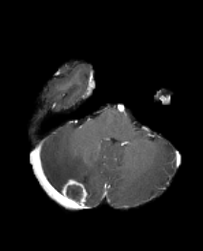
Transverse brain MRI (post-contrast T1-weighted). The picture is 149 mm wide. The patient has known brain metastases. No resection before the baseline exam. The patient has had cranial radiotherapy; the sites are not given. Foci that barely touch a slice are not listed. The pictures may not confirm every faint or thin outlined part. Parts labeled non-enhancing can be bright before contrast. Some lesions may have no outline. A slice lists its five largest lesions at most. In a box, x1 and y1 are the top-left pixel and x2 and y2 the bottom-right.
Findings: A centrally non-enhancing metastasis in the right cerebellar hemisphere measures 21 × 18 mm. It enhances as a rim around a non-enhancing center. Position: box x1=61 y1=179 x2=89 y2=205.
Impression: Ring-enhancing metastasis in the right cerebellar hemisphere.